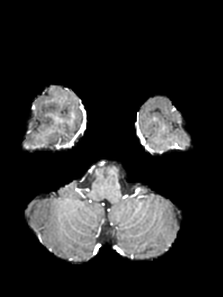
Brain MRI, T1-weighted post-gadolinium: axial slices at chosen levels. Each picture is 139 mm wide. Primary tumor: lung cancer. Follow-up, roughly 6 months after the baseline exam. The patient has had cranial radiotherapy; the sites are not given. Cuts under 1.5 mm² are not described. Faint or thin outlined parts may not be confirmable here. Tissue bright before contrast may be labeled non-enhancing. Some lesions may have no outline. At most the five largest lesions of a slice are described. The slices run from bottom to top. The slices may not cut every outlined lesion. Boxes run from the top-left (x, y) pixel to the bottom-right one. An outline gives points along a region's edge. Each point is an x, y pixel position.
Slice 1: No lesion marked on this slice.
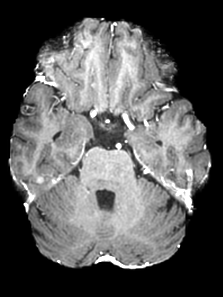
Slice 2: No metastasis is outlined at this level.
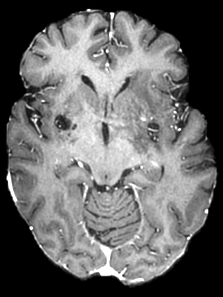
Slice 3: No metastasis recorded here.
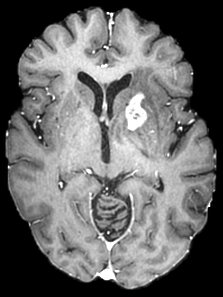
Slice 4: Metastasis in the left deep gray matter, 26 × 16 mm, (136, 115).
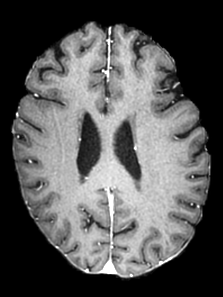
Slice 5: No metastasis is outlined at this level.
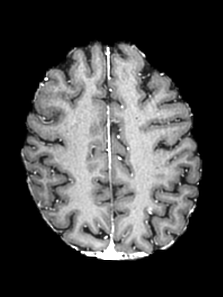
Slice 6: Enhancing metastasis in the left parietal lobe, 3 mm, (149, 208).
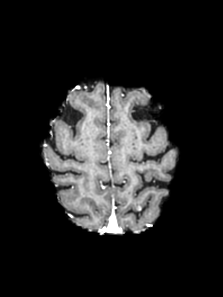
Slice 7: Enhancing lesion in the left parietal lobe, 4 mm, (139, 208).
- Three metastases are outlined on this exam, with a total volume of 2.0 mL.
- The largest by volume, 26 × 16 mm, is in the left deep gray matter.